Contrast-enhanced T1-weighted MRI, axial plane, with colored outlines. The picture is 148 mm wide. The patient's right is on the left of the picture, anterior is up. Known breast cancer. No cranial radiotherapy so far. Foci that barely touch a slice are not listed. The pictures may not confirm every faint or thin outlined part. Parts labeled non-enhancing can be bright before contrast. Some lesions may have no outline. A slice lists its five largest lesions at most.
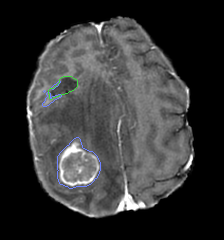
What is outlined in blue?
In the right frontal lobe there is enhancing tissue at the cavity margin, 20 × 11 mm in two parts. Its enhancement is faint at this level. An enhancing lesion, 34 × 29 mm, lies in the right frontoparietal region.
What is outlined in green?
A resection cavity of 22 × 11 mm lies in the right frontal lobe.